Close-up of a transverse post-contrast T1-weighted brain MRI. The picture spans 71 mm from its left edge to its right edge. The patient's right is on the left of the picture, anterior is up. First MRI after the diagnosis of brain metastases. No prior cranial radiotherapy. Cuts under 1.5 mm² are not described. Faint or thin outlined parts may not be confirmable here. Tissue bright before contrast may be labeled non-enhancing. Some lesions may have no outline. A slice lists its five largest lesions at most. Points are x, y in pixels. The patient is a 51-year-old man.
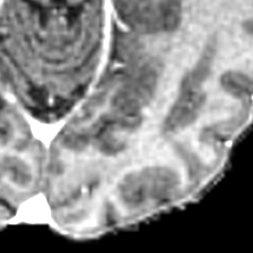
An enhancing nodule in the left temporo-occipital region measures 2 mm. Position: (145, 110).